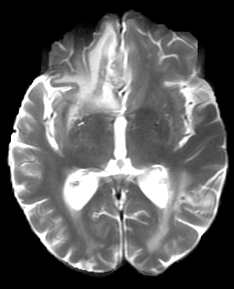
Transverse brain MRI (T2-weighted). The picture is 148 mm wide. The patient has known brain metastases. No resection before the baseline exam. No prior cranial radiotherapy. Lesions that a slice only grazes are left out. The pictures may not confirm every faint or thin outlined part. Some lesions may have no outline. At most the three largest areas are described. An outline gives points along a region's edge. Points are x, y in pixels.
Findings: Bright signal of 71 × 47 mm, in keeping with edema, joins two lesions; the largest, 22 × 18 mm, lies in the right cerebral hemisphere. Extent of the bright signal: outline 103,21 113,24 129,76 116,93 121,108 114,117 95,110 78,113 66,125 68,105 63,103 63,97 74,87 52,81 62,70 70,73 74,58 84,61, with a gap at outline 110,57 117,58 118,68 124,73 121,84 114,90 102,85 96,79 96,72 99,70 99,60. Bright signal of 56 × 39 mm, in keeping with edema, lies around a 6 × 4 mm lesion in the left temporoparietal region. Extent of the bright signal: outline 166,169 177,174 181,172 191,174 193,182 189,190 210,194 213,197 213,210 204,213 184,205 179,213 171,214 169,234 163,241 160,252 147,252 144,243 154,231 158,212 165,205, with a gap at outline 178,193 181,194 182,197 181,202 177,202. An area of bright signal 4 mm across, in keeping with edema, touches no outlined lesion on this slice. Extent of the bright signal: outline 160,64 164,68 162,71 157,71.
Impression: Perilesional edema.